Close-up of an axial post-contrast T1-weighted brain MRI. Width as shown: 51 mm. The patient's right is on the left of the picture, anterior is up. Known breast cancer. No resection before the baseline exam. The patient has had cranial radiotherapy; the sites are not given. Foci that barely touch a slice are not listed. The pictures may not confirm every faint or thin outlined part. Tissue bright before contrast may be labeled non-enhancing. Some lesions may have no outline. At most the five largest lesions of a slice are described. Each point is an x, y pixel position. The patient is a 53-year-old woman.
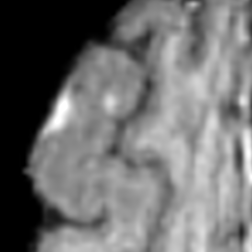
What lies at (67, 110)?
There is a metastasis in the right frontal lobe, measuring 12 × 8 mm.